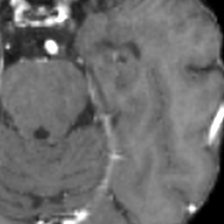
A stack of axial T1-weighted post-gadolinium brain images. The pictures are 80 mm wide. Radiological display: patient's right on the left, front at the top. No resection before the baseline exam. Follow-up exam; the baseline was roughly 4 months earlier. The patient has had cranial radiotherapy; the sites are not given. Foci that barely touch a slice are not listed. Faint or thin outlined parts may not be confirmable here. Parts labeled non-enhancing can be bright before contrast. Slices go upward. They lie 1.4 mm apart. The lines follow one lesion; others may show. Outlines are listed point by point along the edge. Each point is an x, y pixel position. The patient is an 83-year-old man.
Slice 1: the lesion has no outline here.
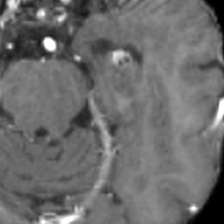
Slice 2: 7 × 5 mm, outline 113,50 123,51 127,55 127,64 112,62 111,52.
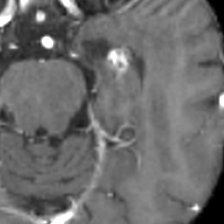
Slice 3: 11 × 8 mm, outline 113,48 121,48 129,55 129,68 122,77 116,76 107,63 107,52.
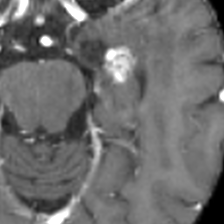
Slice 4: 14 × 12 mm, outline 118,46 135,55 135,69 126,84 116,84 105,73 105,52.
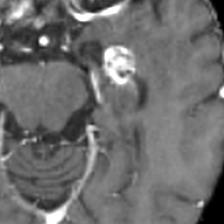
Slice 5: 16 × 13 mm, outline 113,45 136,51 133,83 126,89 114,84 101,68 101,56.
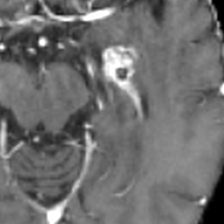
Slice 6: 17 × 15 mm, outline 113,46 137,51 132,88 116,88 101,72 101,52.
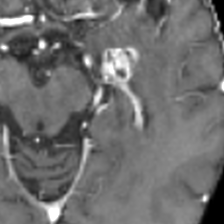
Slice 7: 15 × 13 mm, outline 130,46 137,51 137,63 127,87 120,88 102,74 101,56 109,48.
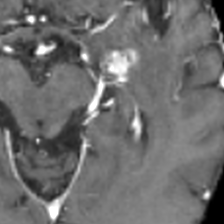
Slice 8: 14 × 12 mm, outline 126,48 137,51 137,63 129,70 128,82 114,84 113,78 107,73 105,56 113,50.
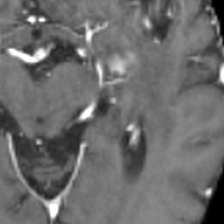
Slice 9: 14 × 10 mm, outline 125,50 135,51 137,60 129,66 123,82 116,84 117,77 107,69 107,58 113,54 121,54.
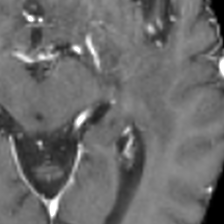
Slice 10: the lesion has no outline here.
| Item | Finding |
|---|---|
| Lesion | enhancing lesion in the left cerebral hemisphere |
| Size | 17 × 15 mm axial, 12 mm high, 1.1 mL |